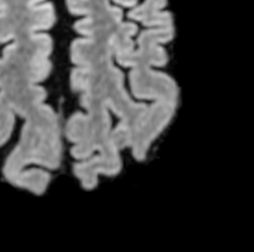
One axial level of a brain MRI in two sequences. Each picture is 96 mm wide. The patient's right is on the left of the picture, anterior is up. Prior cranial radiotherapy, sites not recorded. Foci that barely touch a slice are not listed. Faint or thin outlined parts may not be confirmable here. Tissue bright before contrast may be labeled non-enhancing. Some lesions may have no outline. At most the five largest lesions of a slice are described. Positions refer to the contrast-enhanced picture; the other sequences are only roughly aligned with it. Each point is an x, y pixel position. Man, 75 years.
FLAIR image.
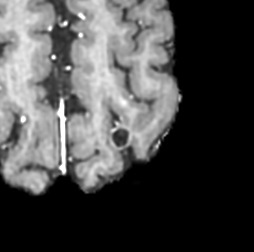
Contrast-enhanced T1-weighted image.
{"lesion 1": "faint lesion in the left frontal lobe, 11 × 9 mm; (119, 136)"}